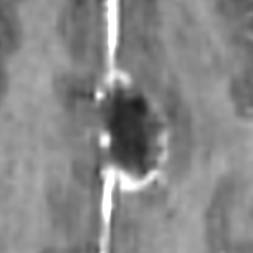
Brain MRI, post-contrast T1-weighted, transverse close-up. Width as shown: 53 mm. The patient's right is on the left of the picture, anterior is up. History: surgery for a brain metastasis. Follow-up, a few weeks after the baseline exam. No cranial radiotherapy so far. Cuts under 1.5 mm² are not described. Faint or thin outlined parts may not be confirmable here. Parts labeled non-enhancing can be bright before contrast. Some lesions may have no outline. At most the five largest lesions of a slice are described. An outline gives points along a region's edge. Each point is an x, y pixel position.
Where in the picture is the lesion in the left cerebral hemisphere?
Outline 113,66 130,70 139,82 164,98 167,108 171,126 167,183 143,194 124,194 118,185 103,182 103,154 96,126 103,119 110,128 111,155 126,170 142,174 157,160 157,132 163,125 142,94 122,90 113,81.
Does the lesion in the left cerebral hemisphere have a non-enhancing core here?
No non-enhancing core is outlined in it.